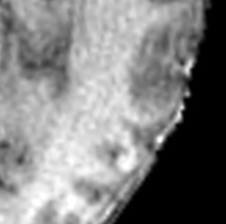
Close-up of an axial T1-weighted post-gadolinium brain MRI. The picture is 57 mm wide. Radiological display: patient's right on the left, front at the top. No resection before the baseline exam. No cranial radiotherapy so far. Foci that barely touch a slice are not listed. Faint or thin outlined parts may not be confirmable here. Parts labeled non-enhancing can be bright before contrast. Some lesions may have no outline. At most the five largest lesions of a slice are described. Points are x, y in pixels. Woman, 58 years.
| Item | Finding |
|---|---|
| Lesion 1 | metastasis in the left occipital lobe, 6 × 5 mm; (125, 164) |